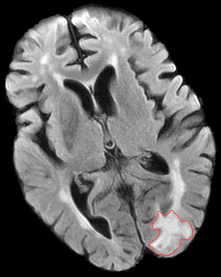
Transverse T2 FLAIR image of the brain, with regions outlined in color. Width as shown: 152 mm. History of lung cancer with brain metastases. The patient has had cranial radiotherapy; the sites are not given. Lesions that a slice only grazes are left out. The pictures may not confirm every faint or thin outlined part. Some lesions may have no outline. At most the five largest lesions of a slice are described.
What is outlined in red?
FLAIR-bright signal (edema or treatment change), covering 5.4 cm² of this slice.